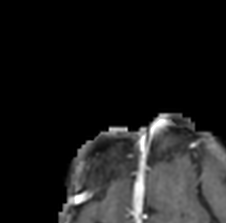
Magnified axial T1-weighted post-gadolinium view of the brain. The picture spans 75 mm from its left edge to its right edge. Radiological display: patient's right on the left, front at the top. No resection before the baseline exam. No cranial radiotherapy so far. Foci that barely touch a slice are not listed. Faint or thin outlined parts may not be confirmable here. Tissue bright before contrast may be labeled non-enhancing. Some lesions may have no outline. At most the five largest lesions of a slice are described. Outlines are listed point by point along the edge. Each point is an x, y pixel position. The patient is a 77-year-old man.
Over the paramedian frontal region there is a sheet-like enhancing lesion, 27 × 9 mm. Location in the picture: outline 160,113 177,113 178,125 170,128 153,143 144,136 99,136 109,128 127,128 130,132 138,132 152,123.